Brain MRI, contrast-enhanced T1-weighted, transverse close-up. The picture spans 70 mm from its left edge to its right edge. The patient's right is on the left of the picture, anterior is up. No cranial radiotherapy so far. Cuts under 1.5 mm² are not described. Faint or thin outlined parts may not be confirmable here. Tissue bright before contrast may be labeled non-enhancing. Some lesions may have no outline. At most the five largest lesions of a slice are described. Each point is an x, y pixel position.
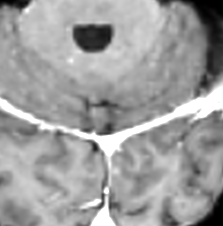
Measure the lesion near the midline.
About 3 mm.
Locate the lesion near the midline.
(115, 169).